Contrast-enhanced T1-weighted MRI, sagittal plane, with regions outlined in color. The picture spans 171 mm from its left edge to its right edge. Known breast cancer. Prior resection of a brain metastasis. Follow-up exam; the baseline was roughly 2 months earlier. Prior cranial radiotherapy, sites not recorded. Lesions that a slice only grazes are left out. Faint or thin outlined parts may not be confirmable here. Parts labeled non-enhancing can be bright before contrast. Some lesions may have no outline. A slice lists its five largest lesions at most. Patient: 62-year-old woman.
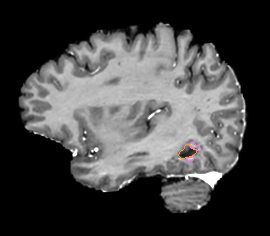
Magenta: tumor; orange: surgical cavity.
- There is a surgical cavity in the right temporal lobe, 11 × 8 mm on this slice.
- There is enhancement along the surgical cavity in the right temporal lobe, measuring 4 mm.
- Enhancement along the surgical cavity in the right temporal lobe measures 7 × 4 mm. It is faint on this slice.